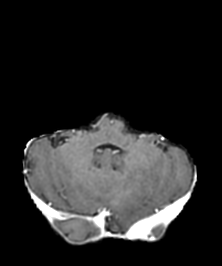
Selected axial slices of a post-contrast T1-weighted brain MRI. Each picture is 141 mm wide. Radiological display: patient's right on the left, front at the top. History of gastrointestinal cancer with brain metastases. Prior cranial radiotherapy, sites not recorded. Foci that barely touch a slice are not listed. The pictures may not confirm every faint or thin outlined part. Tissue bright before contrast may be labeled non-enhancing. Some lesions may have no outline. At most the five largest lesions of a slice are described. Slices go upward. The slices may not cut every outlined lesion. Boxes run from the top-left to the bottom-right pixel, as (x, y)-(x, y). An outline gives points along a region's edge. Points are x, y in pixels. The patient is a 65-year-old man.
Slice 1: Surgical cavity in the left cerebellar hemisphere, 11 × 7 mm; box (135, 166)-(148, 182); surgical cavity in the left medial cerebellum, 5 × 4 mm; box (117, 182)-(125, 188).
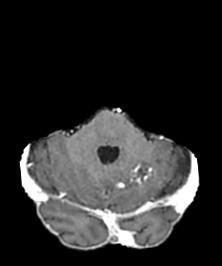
Slice 2: Enhancing tissue at the cavity margin in the left medial cerebellum, 7 × 5 mm, box (115, 182)-(126, 189); enhancement along the surgical cavity in the left posterior fossa, 17 mm long and up to 4 mm thick, outline (138, 163) (141, 163) (142, 167) (138, 171) (137, 177) (134, 178) (136, 180) (138, 177) (143, 181) (143, 180) (143, 176) (148, 171) (148, 169) (144, 165) (151, 166) (153, 169) (152, 175) (150, 178) (141, 185) (136, 183) (130, 183) (129, 182) (131, 177) (131, 173) (130, 171) (132, 169) (134, 169) (138, 165); surgical cavity in the left cerebellar hemisphere, 13 × 7 mm; box (134, 162)-(149, 181).
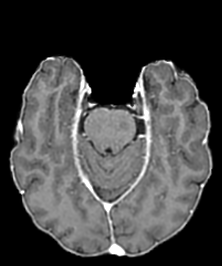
Slice 3: No metastasis is outlined at this level.
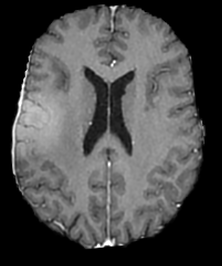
Slice 4: No lesion marked on this slice.
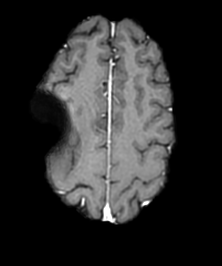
Slice 5: No metastasis recorded here.
- Surgical cavity in the left cerebellar hemisphere, 16 × 10 mm, with 0.93 mL of enhancing tissue at its margin.
- Surgical cavity in the left medial cerebellum, 5 × 4 mm, with 0.09 mL of enhancing tissue at its margin.